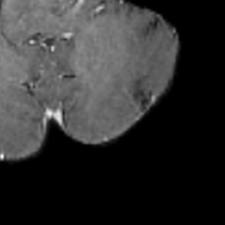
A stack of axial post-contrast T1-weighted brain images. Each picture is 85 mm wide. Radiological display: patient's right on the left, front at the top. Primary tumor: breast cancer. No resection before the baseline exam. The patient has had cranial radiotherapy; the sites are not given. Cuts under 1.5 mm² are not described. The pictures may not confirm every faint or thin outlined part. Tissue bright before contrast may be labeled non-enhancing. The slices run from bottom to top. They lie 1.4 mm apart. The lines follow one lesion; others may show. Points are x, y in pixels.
Slice 1: the lesion has no outline here.
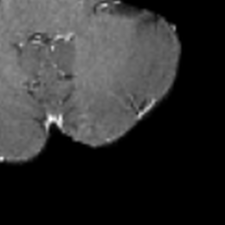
Slice 2: 9 × 6 mm, faint, (82, 121).
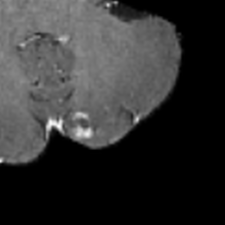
Slice 3: 11 × 10 mm, with a non-enhancing core, (81, 120).
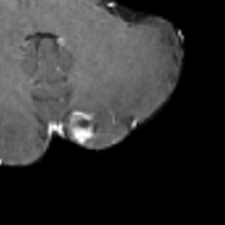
Slice 4: 13 × 10 mm, with a non-enhancing core, (81, 124).
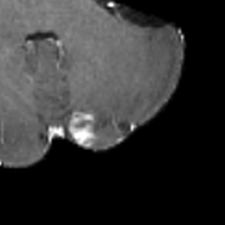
Slice 5: 14 × 12 mm, with a non-enhancing core, (81, 127).
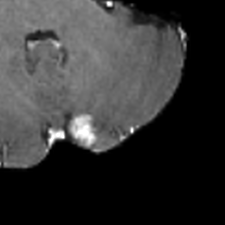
Slice 6: 14 × 12 mm, (82, 129).
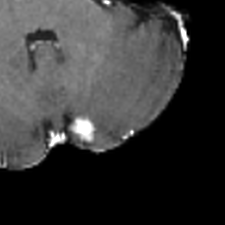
Slice 7: 12 × 10 mm, (84, 129).
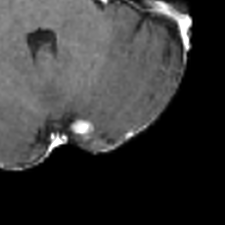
Slice 8: 9 × 9 mm, (85, 127).
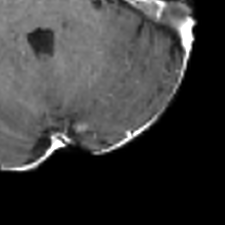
Slice 9: 6 × 5 mm, (79, 127).
The images show a metastatic lesion in the left cerebellar hemisphere. It measures 14 × 12 mm in the axial plane and 11 mm in total height, with a volume of 0.75 mL. About 9% of the lesion does not enhance.